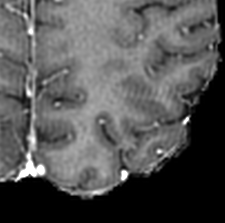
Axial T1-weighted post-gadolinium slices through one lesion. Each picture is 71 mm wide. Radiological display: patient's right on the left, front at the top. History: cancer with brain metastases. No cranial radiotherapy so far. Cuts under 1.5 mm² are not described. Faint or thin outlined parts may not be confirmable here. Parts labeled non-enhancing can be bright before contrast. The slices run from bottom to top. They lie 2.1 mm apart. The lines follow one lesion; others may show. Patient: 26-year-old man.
Slice 1: the lesion has no outline here.
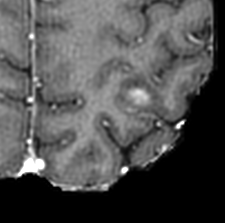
Slice 2: 8 × 7 mm.
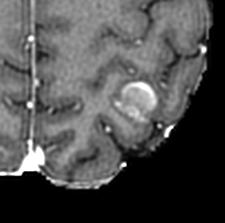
Slice 3: 14 × 14 mm.
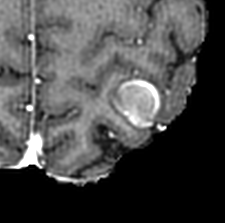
Slice 4: 17 × 15 mm.
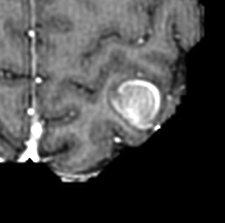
Slice 5: 17 × 16 mm.
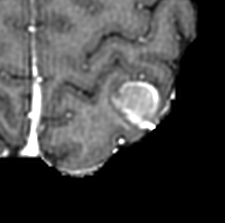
Slice 6: 17 × 15 mm.
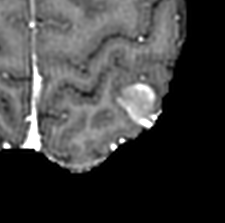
Slice 7: 14 × 13 mm.
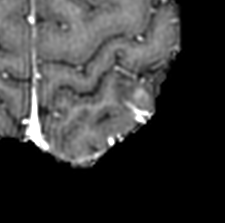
Slice 8: 9 × 8 mm.
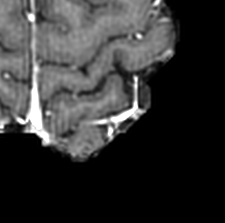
Slice 9: the lesion has no outline here.
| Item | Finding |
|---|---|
| Lesion | metastatic lesion in the left parietal lobe |
| Size | 17 × 16 mm axial, 14 mm high, 1.7 mL |